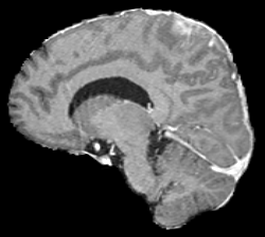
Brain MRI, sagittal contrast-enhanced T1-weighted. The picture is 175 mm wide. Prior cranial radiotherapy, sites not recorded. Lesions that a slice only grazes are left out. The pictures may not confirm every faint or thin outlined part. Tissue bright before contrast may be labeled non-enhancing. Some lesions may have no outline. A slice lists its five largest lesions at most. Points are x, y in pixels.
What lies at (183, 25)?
On both sides of the midline there is a sheet-like enhancing lesion, 155 mm from end to end in four parts.